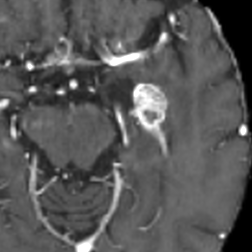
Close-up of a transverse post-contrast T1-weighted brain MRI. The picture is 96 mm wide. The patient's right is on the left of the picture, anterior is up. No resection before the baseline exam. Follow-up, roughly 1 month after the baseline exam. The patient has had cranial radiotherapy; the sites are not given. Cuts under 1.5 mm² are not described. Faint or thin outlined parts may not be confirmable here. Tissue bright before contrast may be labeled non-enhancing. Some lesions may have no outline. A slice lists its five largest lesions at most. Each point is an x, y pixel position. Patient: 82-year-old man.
- In the left cerebral hemisphere there is an enhancing mass, 20 × 17 mm. A small part of it does not enhance. In the picture: (149, 102).